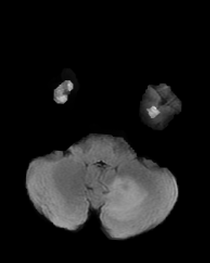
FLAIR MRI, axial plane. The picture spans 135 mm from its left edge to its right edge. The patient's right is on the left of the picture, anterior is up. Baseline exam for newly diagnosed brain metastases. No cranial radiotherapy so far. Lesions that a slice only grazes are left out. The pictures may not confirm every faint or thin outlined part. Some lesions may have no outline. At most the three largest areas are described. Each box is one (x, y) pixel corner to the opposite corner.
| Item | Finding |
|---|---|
| Edema 1 | 28 × 28 mm; box (106, 177) to (147, 219) |